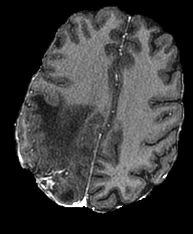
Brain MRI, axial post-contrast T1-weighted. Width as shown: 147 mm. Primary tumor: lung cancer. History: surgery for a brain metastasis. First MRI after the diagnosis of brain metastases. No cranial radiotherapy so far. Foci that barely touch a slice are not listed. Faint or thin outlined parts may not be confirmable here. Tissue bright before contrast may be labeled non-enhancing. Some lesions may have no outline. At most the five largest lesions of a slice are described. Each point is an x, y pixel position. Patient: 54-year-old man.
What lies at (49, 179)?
In the right parietal lobe there is enhancing tissue at the cavity margin, 28 × 15 mm in three parts.
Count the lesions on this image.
One: 28 × 15 mm in three parts in the right parietal lobe.